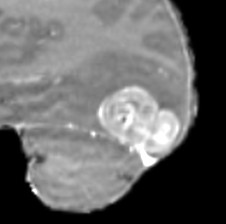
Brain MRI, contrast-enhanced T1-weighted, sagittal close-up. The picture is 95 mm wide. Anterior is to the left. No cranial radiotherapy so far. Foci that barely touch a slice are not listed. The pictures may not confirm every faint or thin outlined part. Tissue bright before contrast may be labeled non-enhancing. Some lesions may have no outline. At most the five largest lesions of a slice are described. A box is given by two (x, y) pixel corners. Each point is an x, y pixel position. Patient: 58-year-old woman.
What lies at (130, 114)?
Near the tentorium on the left there is an enhancing mass, 37 × 26 mm. Its center does not enhance.
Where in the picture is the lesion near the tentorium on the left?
Box (96, 85)-(182, 153).
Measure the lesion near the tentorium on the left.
About 37 × 26 mm.